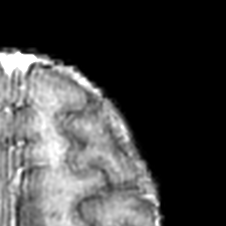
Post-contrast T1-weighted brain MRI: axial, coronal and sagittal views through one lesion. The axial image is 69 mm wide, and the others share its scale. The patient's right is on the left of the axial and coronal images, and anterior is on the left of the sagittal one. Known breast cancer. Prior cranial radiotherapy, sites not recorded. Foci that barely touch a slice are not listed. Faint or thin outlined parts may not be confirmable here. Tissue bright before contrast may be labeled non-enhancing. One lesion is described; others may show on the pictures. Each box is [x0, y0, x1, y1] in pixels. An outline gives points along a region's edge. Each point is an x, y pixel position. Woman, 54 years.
Axial: 54 mm long and up to 4 mm thick, outline 55,66 67,66 70,70 79,73 114,106 128,131 132,144 131,150 136,150 136,155 144,163 151,184 158,191 160,208 156,208 142,194 142,186 137,171 133,167 130,158 119,146 114,130 103,119 97,102 98,96 88,94 85,87 77,85 71,78 56,71.
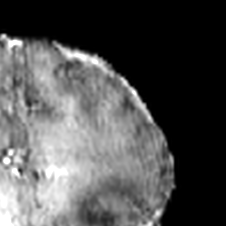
Coronal: 44 mm long and up to 4 mm thick, outline 58,45 71,50 81,50 84,54 102,57 109,70 118,73 120,77 126,78 137,90 140,99 149,109 155,124 160,126 164,132 166,141 161,142 156,137 155,127 146,122 138,108 133,107 130,102 130,96 126,93 127,88 119,84 117,78 103,77 100,68 92,64 64,61 57,50.
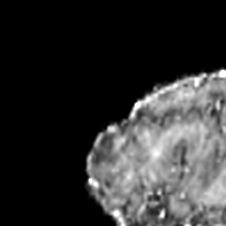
Sagittal: 41 mm from end to end in three parts, parts at box [96, 126, 119, 146] and box [121, 119, 127, 126] and outline 191,73 208,73 208,77 201,78 197,82 194,87 197,93 187,94 186,87 177,87 176,93 164,94 142,110 138,119 129,118 135,104 150,95 154,89 163,88 175,80 188,77.
{"lesion": "sheet-like enhancing lesion over the left frontal region", "size": "54 mm in the axial plane and 36 mm in height, 1.9 mL"}